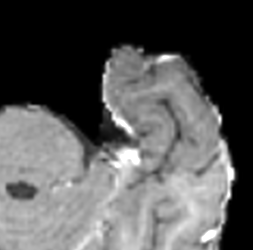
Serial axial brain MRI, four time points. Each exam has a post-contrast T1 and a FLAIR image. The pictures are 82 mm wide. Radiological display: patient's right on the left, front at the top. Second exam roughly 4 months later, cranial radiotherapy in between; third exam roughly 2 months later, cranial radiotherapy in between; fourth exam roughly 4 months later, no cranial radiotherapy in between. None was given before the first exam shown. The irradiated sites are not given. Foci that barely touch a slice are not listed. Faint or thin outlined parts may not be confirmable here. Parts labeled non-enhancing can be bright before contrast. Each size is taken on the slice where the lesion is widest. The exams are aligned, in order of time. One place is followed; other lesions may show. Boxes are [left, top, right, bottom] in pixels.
First exam: no lesion outlined at this place.
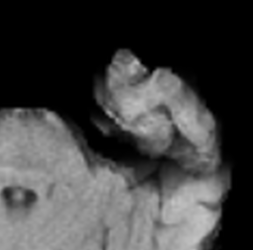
First exam, FLAIR image.
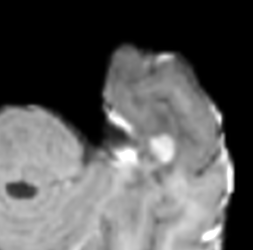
Second exam: 12 × 11 mm, 0.50 mL, box [150, 133, 174, 165].
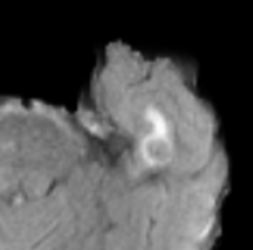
Second exam, FLAIR: edema 22 × 12 mm at this level, 2.4 mL in all.
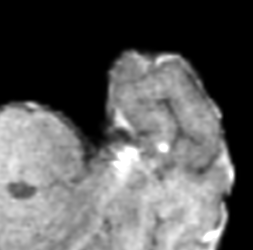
Third exam: 6 × 4 mm, 0.04 mL, box [154, 140, 169, 155].
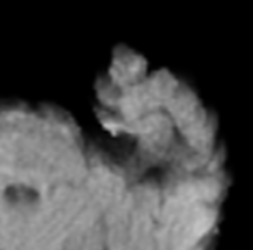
Third exam, FLAIR: no edema outlined at this level.
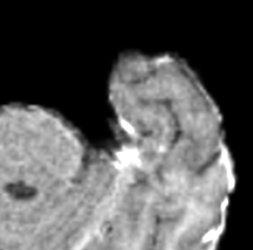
Fourth exam: 4 mm, 0.008 mL, box [159, 142, 165, 153].
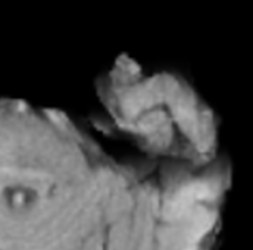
Fourth exam, FLAIR: no edema outlined at this level.
{"lesion": "metastasis in the left temporal lobe", "second exam": "is new, measuring 12 mm", "third exam": "decreased from 12 to 6 mm (volume 0.50 to 0.04 mL)", "fourth exam": "measures 4 mm, previously 6 mm (volume 0.04 to 0.008 mL)"}